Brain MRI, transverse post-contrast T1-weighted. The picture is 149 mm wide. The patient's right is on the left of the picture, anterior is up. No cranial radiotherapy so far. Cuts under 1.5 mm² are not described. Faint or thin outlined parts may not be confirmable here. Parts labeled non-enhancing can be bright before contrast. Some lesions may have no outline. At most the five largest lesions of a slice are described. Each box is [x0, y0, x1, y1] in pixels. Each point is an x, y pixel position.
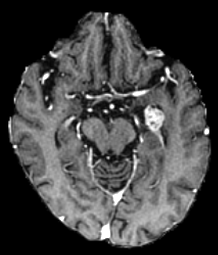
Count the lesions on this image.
One: 20 × 16 mm in the left cerebral hemisphere.
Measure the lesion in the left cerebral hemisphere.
About 20 × 16 mm.